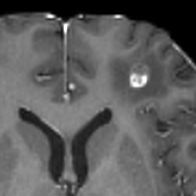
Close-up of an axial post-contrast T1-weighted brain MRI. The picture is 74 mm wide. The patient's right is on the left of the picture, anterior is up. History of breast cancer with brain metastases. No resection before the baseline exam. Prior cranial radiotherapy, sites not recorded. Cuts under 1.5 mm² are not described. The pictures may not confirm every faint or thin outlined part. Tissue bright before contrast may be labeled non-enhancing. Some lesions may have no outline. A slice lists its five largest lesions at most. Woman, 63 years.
{"lesion 1": "enhancing metastasis in the left frontal lobe, 10 × 8 mm"}